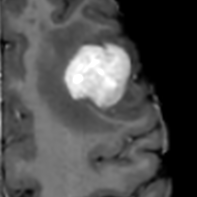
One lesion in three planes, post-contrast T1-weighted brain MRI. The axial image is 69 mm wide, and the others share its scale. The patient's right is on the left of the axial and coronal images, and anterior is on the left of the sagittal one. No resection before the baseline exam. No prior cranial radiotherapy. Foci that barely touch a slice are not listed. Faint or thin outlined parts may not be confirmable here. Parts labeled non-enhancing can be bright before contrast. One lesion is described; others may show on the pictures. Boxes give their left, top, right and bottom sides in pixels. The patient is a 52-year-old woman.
Axial: 26 × 24 mm, box left=65, top=41, right=133, bottom=107.
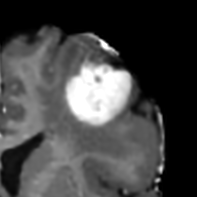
Coronal: 26 × 24 mm, box left=65, top=61, right=133, bottom=127.
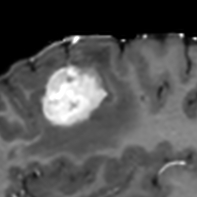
Sagittal: 25 × 22 mm, box left=41, top=63, right=107, bottom=127.
There is an enhancing metastasis in the left frontal lobe. Overall size: 26 × 24 mm axially, 23 mm craniocaudally; volume 6.4 mL.